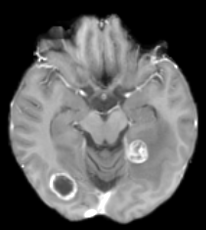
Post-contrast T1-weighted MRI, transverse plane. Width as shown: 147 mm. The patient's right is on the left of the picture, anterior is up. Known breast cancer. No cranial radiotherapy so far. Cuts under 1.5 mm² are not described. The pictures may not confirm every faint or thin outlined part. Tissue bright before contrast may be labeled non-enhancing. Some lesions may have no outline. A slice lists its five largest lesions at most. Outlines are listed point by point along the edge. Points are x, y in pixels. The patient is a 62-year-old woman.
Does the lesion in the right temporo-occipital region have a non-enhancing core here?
Yes, a non-enhancing core is outlined in it.
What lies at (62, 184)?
A ring-enhancing lesion, 23 × 18 mm, lies in the right temporo-occipital region. A rim of enhancement surrounds a non-enhancing core.
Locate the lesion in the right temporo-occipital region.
Outline (59, 172) (68, 173) (76, 181) (78, 191) (71, 200) (61, 200) (50, 190) (50, 177).